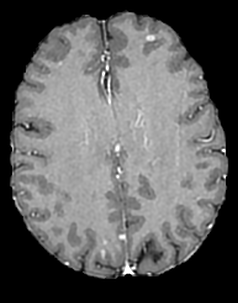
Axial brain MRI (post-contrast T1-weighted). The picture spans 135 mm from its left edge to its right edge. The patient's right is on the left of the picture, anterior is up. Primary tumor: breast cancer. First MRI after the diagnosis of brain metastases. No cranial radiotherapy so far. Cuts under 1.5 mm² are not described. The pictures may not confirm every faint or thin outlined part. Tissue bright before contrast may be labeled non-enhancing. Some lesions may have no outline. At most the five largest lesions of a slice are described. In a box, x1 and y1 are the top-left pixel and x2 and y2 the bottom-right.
{"lesions on this slice": 5, "lesion 1": "lesion in the right frontal lobe, 3 mm, faint; box x1=58 y1=61 x2=63 y2=65", "lesion 2": "enhancing metastasis in the right parieto-occipital region, 6 × 4 mm; box x1=100 y1=249 x2=106 y2=259", "lesion 3": "lesion in the right parietal lobe, 4 mm, faint; box x1=103 y1=239 x2=107 y2=246", "lesion 4": "metastasis in the right parietal lobe, 4 mm; box x1=120 y1=234 x2=126 y2=240", "lesion 5": "enhancing metastasis in the left frontal lobe, 6 × 5 mm; box x1=146 y1=34 x2=156 y2=42"}